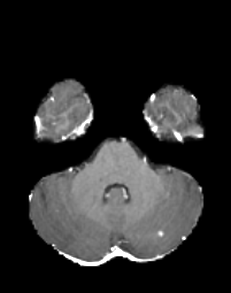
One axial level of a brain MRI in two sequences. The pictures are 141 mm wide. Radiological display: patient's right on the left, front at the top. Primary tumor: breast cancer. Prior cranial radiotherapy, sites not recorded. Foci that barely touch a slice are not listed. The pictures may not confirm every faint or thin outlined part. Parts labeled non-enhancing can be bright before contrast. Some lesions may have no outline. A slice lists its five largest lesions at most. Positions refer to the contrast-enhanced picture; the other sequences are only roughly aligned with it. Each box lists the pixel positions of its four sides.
T1-weighted post-gadolinium image.
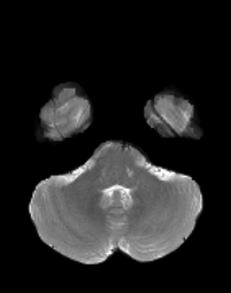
T2-weighted image.
{"lesion 1": "metastasis in the left cerebellar hemisphere, 5 × 5 mm; box left=157, top=230, right=164, bottom=238"}